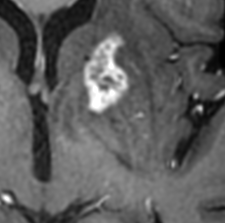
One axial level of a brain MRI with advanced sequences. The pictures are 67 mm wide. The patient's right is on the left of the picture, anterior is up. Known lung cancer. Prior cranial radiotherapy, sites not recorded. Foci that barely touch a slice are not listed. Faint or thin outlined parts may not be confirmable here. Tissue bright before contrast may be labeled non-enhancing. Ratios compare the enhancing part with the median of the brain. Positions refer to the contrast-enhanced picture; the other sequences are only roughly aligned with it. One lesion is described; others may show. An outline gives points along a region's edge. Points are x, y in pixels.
Contrast-enhanced T1-weighted image.
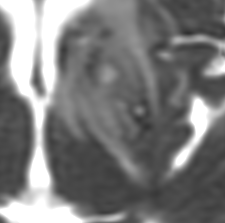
ADC map.
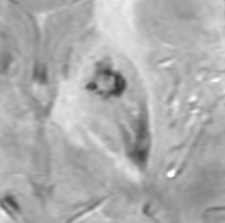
Susceptibility-weighted image.
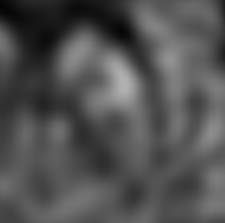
ASL perfusion image.
There is a metastasis in the left deep gray matter, measuring 26 × 16 mm. It has a non-enhancing center. In the picture: outline (111, 29) (124, 42) (118, 61) (129, 75) (129, 91) (107, 113) (90, 113) (82, 66). The ADC of the enhancing part is about 1.4 times that of brain. The ASL signal of the enhancing part is about 1.4 times that of brain.